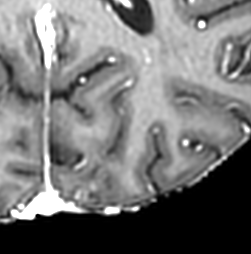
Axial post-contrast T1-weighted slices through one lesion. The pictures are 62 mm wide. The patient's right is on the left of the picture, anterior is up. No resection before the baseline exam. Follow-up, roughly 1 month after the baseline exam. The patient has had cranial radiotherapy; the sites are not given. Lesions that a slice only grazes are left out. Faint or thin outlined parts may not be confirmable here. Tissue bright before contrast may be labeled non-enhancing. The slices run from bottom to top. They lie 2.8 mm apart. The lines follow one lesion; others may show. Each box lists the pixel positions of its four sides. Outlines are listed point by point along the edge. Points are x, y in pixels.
Slice 1: the lesion has no outline here.
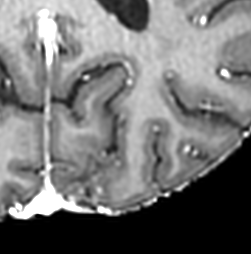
Slice 2: 8 × 4 mm, with a part labeled non-enhancing, outline (79, 142) (99, 153) (97, 168) (87, 168) (78, 153).
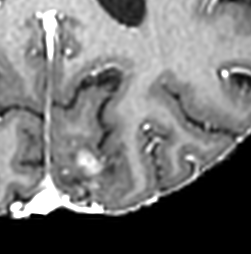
Slice 3: 13 × 8 mm in two parts, with a part labeled non-enhancing, parts at outline (78, 143) (96, 151) (103, 163) (103, 171) (97, 177) (96, 191) (89, 189) (92, 180) (76, 166) (72, 158) and outline (77, 188) (83, 188) (84, 190) (83, 196) (79, 196) (78, 195) (76, 190).
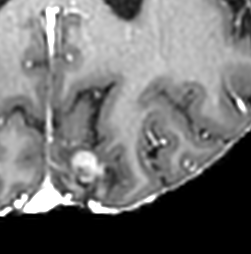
Slice 4: 14 × 11 mm in two parts, with a part labeled non-enhancing, parts at outline (77, 148) (96, 154) (103, 163) (104, 173) (96, 181) (86, 183) (81, 181) (82, 172) (80, 170) (73, 176) (82, 190) (71, 191) (61, 181) (61, 155) and outline (99, 188) (102, 188) (104, 191) (103, 196) (98, 195).
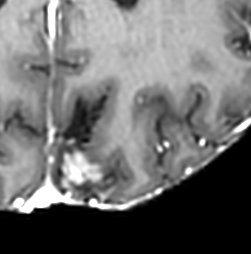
Slice 5: 16 × 10 mm in two parts, with a part labeled non-enhancing, parts at outline (78, 151) (98, 164) (103, 179) (83, 185) (72, 183) (68, 188) (62, 188) (61, 164) (64, 155) and outline (113, 185) (117, 186) (117, 190) (111, 196) (101, 201) (99, 194) (109, 189).
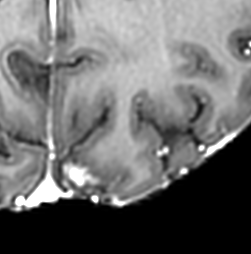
Slice 6: 10 × 7 mm, outline (66, 162) (89, 166) (101, 182) (97, 185) (86, 183) (82, 188) (71, 183) (65, 189) (60, 184) (65, 178) (61, 167).
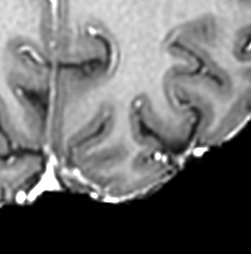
Slice 7: 10 × 5 mm, outline (63, 168) (79, 168) (90, 181) (98, 184) (98, 189) (94, 191) (85, 183) (76, 182) (73, 177) (69, 184) (62, 182).
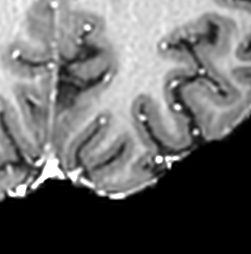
Slice 8: 4 mm, box left=81, top=177, right=95, bottom=188.
- There is a lesion in the left parieto-occipital region.
- Overall size: 16 × 10 mm axially, 19 mm craniocaudally; volume 0.83 mL.
- The part labeled non-enhancing makes up 36% of its volume.